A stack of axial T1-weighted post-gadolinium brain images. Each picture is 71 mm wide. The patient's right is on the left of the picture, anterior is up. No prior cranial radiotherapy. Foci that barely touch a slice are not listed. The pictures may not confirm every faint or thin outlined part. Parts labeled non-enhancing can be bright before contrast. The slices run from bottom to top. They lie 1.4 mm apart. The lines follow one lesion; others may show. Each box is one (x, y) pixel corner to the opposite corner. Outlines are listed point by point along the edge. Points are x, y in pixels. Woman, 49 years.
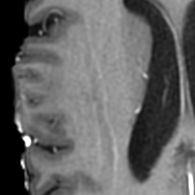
Slice 1: the lesion has no outline here.
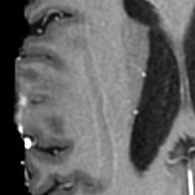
Slice 2: 3 mm, box (20, 97) to (27, 106).
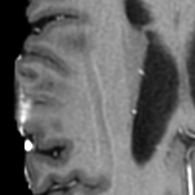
Slice 3: 7 × 3 mm, outline 21,102 26,103 27,106 25,109 24,121 21,121 21,112 19,109.
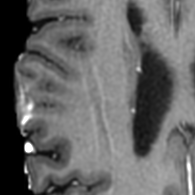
Slice 4: 5 mm, box (21, 115) to (32, 125).
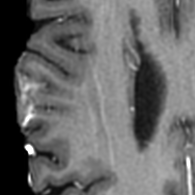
Slice 5: 4 mm, box (24, 115) to (31, 125).
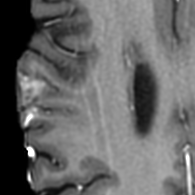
Slice 6: 5 mm, box (24, 115) to (33, 126).
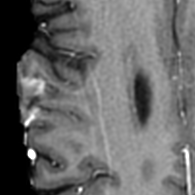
Slice 7: 5 mm, box (25, 115) to (34, 126).
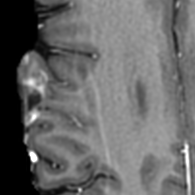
Slice 8: 5 × 2 mm, outline 35,115 36,119 26,127 25,123.
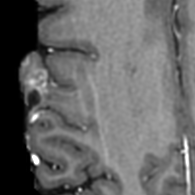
Slice 9: the lesion has no outline here.
- The images show enhancing tissue at the cavity margin over the right parietal region.
- It extends over 8 mm in the axial plane and 10 mm in height; volume 0.08 mL.